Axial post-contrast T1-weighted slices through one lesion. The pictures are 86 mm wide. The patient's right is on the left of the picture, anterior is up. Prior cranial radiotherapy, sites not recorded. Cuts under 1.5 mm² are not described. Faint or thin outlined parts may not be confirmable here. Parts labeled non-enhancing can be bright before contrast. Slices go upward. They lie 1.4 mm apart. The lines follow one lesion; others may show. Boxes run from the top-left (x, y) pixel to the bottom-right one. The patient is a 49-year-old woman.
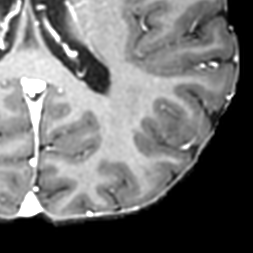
Slice 1: the lesion has no outline here.
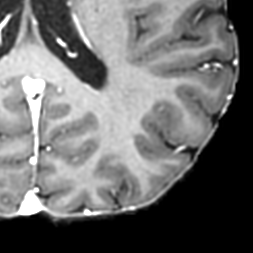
Slice 2: 4 mm, with a part labeled non-enhancing, box (123, 107) to (133, 115).
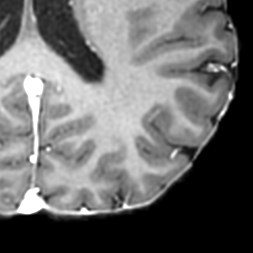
Slice 3: 6 × 5 mm, with a part labeled non-enhancing, box (119, 105) to (134, 119).
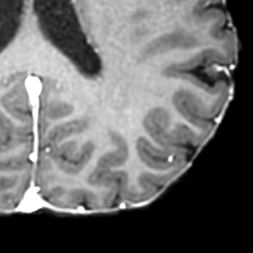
Slice 4: 6 × 5 mm, with a part labeled non-enhancing, box (117, 105) to (134, 120).
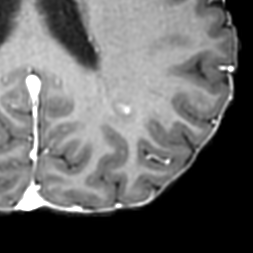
Slice 5: 6 × 5 mm, with a part labeled non-enhancing, box (117, 103) to (134, 120).
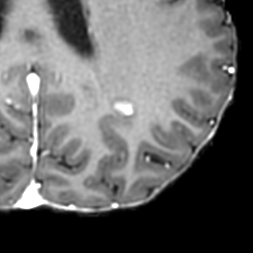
Slice 6: 8 × 6 mm, with a part labeled non-enhancing, box (113, 101) to (134, 120).
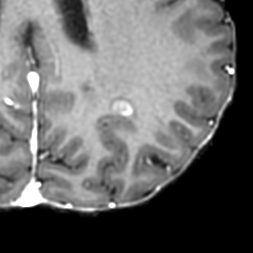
Slice 7: 8 × 5 mm, with a part labeled non-enhancing, box (113, 101) to (134, 118).
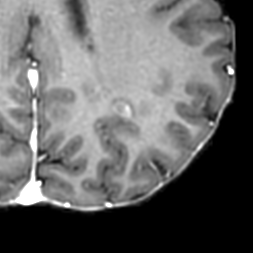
Slice 8: 5 mm, box (122, 103) to (130, 116).
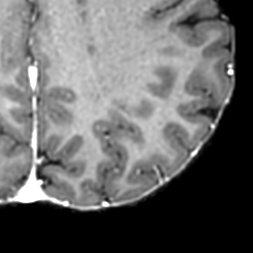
Slice 9: the lesion has no outline here.
There is a metastatic lesion in the left parietal lobe. It measures 8 × 6 mm in the axial plane and 10 mm in total height, with a volume of 0.21 mL. The part labeled non-enhancing makes up 63% of its volume.